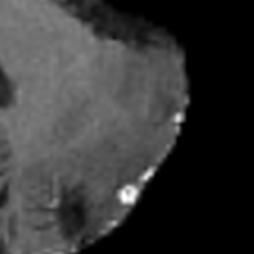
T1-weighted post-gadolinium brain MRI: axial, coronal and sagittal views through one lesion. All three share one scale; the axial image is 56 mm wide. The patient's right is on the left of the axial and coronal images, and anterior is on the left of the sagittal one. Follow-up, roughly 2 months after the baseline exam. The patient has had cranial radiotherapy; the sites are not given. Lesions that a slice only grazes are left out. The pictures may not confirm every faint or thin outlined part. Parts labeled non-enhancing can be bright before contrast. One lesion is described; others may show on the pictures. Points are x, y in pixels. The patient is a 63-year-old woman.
Axial: 5 × 4 mm, (127, 193).
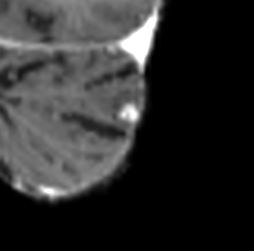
Coronal: 5 × 5 mm, (128, 112).
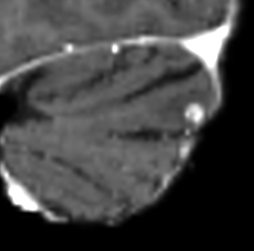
Sagittal: 5 × 4 mm, (193, 110).
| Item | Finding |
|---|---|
| Lesion | enhancing lesion in the left cerebellar hemisphere |
| Size | 5 × 4 mm axial, 4 mm high, 0.05 mL |